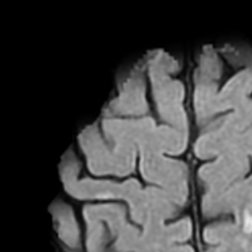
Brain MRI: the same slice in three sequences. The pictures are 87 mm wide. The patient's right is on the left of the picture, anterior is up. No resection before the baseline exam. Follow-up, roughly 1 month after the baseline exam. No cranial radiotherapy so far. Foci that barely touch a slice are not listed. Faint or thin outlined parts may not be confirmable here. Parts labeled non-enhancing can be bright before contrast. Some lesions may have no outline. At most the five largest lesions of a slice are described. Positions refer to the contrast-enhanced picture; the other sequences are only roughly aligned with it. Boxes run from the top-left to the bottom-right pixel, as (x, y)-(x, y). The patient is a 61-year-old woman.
FLAIR image.
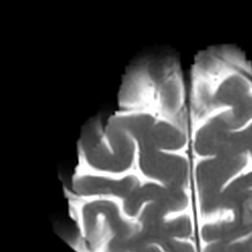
T2-weighted image.
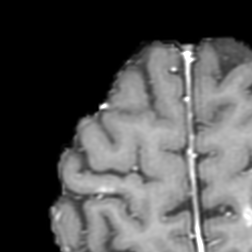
Contrast-enhanced T1-weighted image.
A metastatic lesion, 6 × 3 mm, lies in the right frontoparietal region. Edema of 5 × 2 mm is outlined next to it on this slice. Position: box (97, 186)-(114, 194). In the left frontoparietal region there is a lesion, 8 × 5 mm in the part shown. It has a part labeled non-enhancing. In the picture: box (241, 206)-(251, 229).